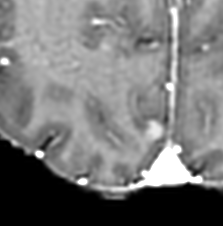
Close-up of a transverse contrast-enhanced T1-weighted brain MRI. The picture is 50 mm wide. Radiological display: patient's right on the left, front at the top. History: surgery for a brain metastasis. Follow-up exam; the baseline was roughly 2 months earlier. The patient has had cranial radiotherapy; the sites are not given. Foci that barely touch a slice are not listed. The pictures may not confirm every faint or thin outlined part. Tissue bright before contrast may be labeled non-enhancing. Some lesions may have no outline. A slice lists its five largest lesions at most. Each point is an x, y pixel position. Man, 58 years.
{"lesion 1": "enhancing metastasis in the paramedian occipital region, 6 × 5 mm; (155, 130)"}